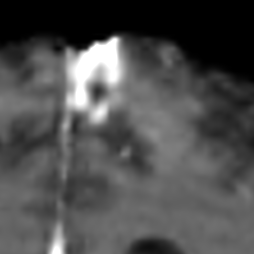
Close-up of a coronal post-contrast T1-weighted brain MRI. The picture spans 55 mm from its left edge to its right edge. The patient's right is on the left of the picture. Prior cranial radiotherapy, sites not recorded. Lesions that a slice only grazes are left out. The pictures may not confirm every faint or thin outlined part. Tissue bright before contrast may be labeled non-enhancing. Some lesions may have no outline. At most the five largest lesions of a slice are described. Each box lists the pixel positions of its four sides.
Findings: An enhancing mass in the left frontoparietal region measures 20 × 13 mm. It is partly non-enhancing. Location in the picture: box left=69, top=37, right=131, bottom=124. In the left parietal lobe there is a lesion, 2 mm. Its enhancement is faint at this level. Position: box left=239, top=188, right=249, bottom=195.
Impression: Multiple brain metastases.